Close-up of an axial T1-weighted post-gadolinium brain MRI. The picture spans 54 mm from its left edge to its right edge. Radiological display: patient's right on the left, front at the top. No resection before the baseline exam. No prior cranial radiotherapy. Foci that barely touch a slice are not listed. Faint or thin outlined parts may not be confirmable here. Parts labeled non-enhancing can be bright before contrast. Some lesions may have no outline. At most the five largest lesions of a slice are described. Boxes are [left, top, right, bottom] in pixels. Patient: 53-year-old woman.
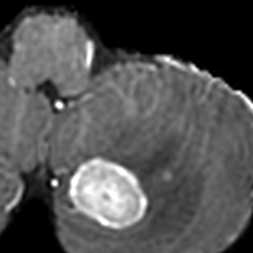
- In the left cerebellar hemisphere there is an enhancing metastasis, 18 × 15 mm. Position: box [67, 156, 150, 229].
- A faint lesion, 3 mm, lies in the left cerebellar hemisphere. Location in the picture: box [163, 169, 173, 181].